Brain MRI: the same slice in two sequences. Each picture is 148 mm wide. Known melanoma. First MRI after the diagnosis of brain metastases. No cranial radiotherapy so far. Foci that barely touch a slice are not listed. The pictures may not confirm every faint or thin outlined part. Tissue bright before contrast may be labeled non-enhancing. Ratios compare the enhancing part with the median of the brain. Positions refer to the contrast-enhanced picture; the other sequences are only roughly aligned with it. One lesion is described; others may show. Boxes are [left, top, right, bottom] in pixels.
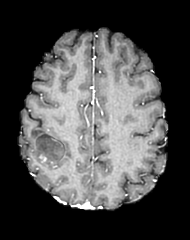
Post-contrast T1-weighted image.
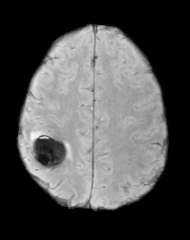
Susceptibility-weighted image.
A largely non-enhancing metastasis, 27 × 23 mm, lies in the right frontoparietal region. It enhances as a rim around a non-enhancing center. Location in the picture: box [35, 135, 65, 165].